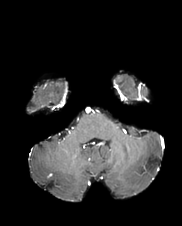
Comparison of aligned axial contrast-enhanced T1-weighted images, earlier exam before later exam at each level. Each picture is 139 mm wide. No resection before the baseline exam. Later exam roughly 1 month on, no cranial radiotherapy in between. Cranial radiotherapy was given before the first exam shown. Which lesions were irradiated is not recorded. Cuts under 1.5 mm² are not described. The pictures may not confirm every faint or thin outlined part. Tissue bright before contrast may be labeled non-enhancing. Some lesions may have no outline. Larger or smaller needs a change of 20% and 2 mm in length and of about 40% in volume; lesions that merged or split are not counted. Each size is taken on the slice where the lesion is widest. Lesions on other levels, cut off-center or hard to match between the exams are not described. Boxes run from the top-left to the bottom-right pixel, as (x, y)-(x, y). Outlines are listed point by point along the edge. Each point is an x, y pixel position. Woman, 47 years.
Level 1, earlier: lesion in the right cerebellar hemisphere, 6 mm, outline (49, 173) (52, 173) (54, 176) (47, 178).
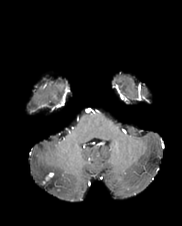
Level 1, later: the lesion in the right cerebellar hemisphere has a volume of 0.30 mL, previously 0.05 mL, outline (54, 172) (54, 177) (49, 182) (47, 182) (46, 184) (43, 185) (43, 181) (45, 180) (45, 177) (49, 173) (52, 173); the lesion in the right cerebellar hemisphere has newly appeared (4 mm), box (57, 188)-(60, 190); the lesion in the right cerebellar hemisphere is new, measuring 5 mm, box (62, 174)-(64, 176); the lesion in the right cerebellar hemisphere was not there before and measures 3 mm, box (36, 155)-(38, 157).
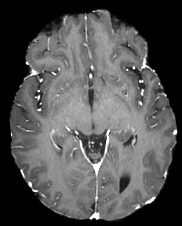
Level 2, earlier: no lesion outlined.
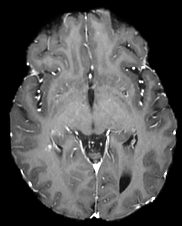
Level 2, later: the lesion in the right cerebral hemisphere was not there before and measures 7 mm, outline (48, 145) (51, 145) (52, 146) (52, 149) (51, 150) (49, 150) (49, 149) (47, 151) (45, 151) (45, 148) (47, 148) (48, 147); the lesion in the left frontal lobe has newly appeared (2 mm), box (98, 31)-(100, 34); the lesion in the right temporo-occipital region was not there before and measures 2 mm, box (46, 169)-(48, 171).
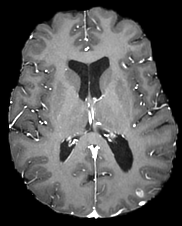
Level 3, earlier: lesion in the left parieto-occipital region, 9 mm, outline (137, 187) (145, 191) (143, 199) (134, 195).
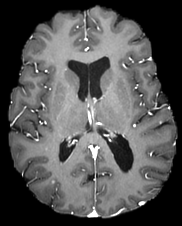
Level 3, later: the lesion in the left parieto-occipital region is no longer outlined (previously 9 mm); the lesion in the left temporoparietal region is new, measuring 4 mm, box (159, 120)-(163, 125); the lesion in the right temporoparietal region is new, measuring 3 mm, box (45, 148)-(48, 150).
- Among the lesions described: eight new and one no longer outlined.